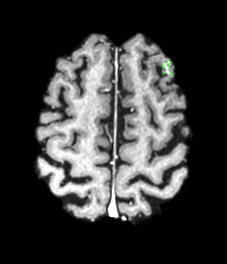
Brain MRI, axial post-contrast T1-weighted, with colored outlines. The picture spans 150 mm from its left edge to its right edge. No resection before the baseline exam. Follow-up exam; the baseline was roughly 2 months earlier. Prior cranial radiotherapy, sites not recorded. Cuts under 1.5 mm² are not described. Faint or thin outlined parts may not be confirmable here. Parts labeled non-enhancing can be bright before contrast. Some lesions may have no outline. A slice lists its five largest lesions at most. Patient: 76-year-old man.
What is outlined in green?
A metastasis, 9 × 5 mm, lies in the left frontal lobe.